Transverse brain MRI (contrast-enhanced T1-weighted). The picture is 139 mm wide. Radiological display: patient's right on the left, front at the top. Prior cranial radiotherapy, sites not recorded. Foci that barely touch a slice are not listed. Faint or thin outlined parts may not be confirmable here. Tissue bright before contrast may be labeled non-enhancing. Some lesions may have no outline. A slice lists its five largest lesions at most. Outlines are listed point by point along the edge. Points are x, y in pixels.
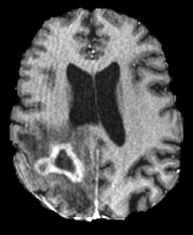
{"lesion 1": "centrally non-enhancing metastasis in the right frontoparietal region, 37 × 28 mm, non-enhancing center; outline (60, 143) (71, 143) (73, 150) (84, 163) (85, 173) (81, 182) (71, 182) (58, 174) (42, 176) (35, 171) (35, 163) (48, 155) (50, 145)"}